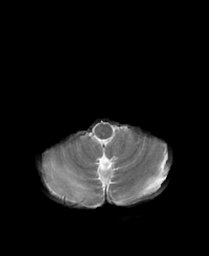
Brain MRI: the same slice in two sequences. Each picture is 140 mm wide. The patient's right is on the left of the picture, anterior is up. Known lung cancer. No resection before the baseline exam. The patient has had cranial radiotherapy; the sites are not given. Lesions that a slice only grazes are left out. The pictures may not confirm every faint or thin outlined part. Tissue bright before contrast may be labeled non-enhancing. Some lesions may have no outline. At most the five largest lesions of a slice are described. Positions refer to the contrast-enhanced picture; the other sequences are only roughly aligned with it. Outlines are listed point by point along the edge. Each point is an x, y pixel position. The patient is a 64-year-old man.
T2-weighted image.
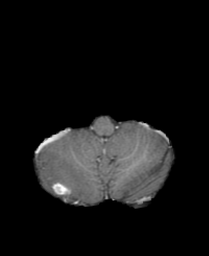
Contrast-enhanced T1-weighted image.
In the right cerebellar hemisphere there is a metastasis, 15 × 8 mm. Surrounding edema measures 37 × 27 mm on this slice. Position: outline 54,183 66,185 72,190 72,193 66,195 55,194 51,186.